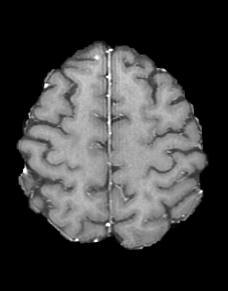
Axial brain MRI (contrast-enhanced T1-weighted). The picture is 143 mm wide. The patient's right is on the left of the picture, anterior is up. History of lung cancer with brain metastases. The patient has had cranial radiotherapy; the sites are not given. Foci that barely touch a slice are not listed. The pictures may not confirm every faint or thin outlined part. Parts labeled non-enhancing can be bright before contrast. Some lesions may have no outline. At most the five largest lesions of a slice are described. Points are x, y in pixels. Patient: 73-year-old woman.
Findings: In the right frontal lobe there is an enhancing nodule, 4 mm. Position: (96, 57).
Impression: Enhancing lesion in the right frontal lobe.